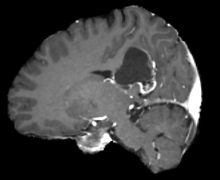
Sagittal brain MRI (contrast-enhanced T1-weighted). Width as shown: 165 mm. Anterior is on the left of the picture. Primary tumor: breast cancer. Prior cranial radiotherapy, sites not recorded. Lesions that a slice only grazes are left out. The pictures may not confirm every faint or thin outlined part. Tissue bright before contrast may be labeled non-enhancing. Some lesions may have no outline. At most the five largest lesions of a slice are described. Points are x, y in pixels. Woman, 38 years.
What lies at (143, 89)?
In the right cerebral hemisphere there is enhancing tissue at the cavity margin, 37 × 34 mm in two parts.